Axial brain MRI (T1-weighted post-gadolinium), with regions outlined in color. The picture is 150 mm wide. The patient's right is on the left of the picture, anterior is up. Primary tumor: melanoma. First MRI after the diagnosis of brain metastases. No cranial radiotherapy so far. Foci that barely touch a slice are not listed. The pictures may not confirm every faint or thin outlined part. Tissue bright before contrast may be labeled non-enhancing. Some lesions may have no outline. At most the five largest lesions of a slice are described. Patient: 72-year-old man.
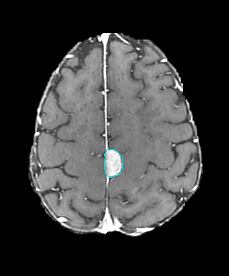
Cyan: tumor.
Findings: An enhancing metastasis, 18 × 13 mm, lies in the left frontoparietal region.